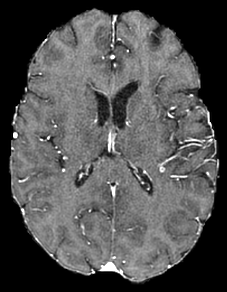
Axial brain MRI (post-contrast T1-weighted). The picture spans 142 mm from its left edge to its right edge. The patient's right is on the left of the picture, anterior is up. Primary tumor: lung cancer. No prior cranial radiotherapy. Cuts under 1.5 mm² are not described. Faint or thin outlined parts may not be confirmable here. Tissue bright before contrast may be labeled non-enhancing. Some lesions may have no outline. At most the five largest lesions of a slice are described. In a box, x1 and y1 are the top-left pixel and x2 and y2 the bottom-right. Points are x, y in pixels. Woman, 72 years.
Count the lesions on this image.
One: 5 mm in the left cerebral hemisphere.
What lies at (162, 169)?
An enhancing nodule in the left cerebral hemisphere measures 5 mm.